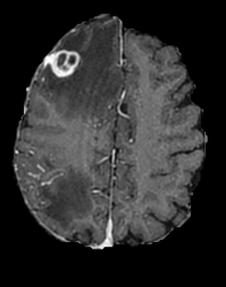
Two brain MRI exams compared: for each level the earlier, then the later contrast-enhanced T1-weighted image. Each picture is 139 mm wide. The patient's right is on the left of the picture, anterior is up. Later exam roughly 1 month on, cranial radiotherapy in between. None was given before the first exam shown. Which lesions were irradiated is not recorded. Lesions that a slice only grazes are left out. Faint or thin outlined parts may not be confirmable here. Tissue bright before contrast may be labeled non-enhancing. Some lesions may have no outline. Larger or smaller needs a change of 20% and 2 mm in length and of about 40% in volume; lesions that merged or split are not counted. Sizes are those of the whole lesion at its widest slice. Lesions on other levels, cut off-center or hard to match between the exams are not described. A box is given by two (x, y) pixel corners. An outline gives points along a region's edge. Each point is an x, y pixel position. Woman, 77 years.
Level 1, earlier: lesion in the right frontal lobe, 20 mm, outline (59, 50) (76, 51) (81, 56) (75, 72) (69, 77) (56, 77) (50, 69) (48, 60).
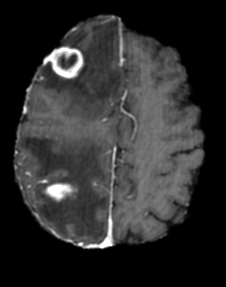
Level 1, later: the lesion in the right frontal lobe measures 23 mm, previously 20 mm (volume 2.8 to 4.5 mL), outline (64, 45) (85, 55) (85, 68) (71, 81) (53, 73) (49, 64) (53, 53).
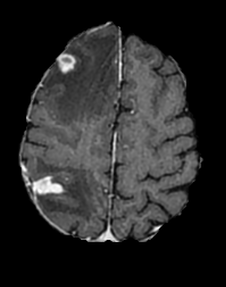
Level 2, earlier: lesion in the right parietal lobe, 20 mm, outline (47, 175) (51, 175) (55, 182) (61, 184) (65, 192) (59, 196) (42, 196) (37, 194) (33, 188) (34, 182).
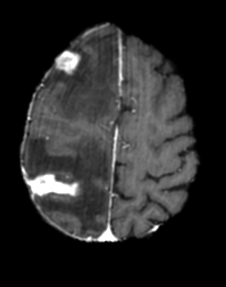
Level 2, later: the lesion in the right parietal lobe increased from 20 to 30 mm, outline (43, 173) (54, 173) (60, 181) (69, 176) (72, 181) (79, 184) (78, 195) (71, 198) (51, 194) (46, 198) (38, 198) (32, 192) (32, 180).
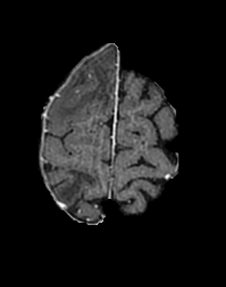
Level 3, earlier: lesion in the left frontoparietal region, 4 mm, box (165, 174)-(169, 179).
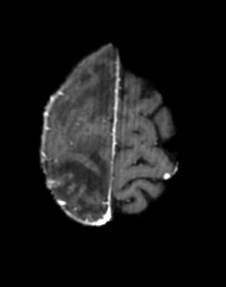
Level 3, later: the lesion in the left frontoparietal region increased from 4 to 6 mm, outline (165, 174) (168, 174) (171, 176) (171, 178) (167, 181) (164, 181) (162, 177).
{"outlined metastases": "3 earlier, 3 later", "their volume": "4.6 to 9.9 mL", "changes": "two larger"}